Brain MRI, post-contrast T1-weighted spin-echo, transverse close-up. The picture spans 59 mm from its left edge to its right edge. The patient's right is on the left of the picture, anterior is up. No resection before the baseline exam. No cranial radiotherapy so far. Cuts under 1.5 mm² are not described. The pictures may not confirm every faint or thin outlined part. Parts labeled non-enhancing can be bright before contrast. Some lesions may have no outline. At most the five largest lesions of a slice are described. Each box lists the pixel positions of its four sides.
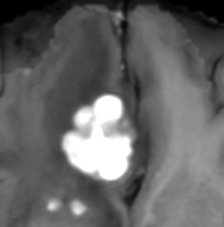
An enhancing nodule in the right deep gray matter measures 4 mm. In the picture: box left=50, top=201, right=60, bottom=212. A metastasis, 22 × 18 mm, lies near the midline. It has a non-enhancing center. Position: box left=65, top=97, right=132, bottom=182. An enhancing nodule, 4 mm, lies in the right cerebral hemisphere. Position: box left=72, top=201, right=87, bottom=212.